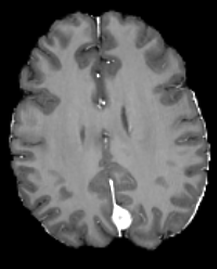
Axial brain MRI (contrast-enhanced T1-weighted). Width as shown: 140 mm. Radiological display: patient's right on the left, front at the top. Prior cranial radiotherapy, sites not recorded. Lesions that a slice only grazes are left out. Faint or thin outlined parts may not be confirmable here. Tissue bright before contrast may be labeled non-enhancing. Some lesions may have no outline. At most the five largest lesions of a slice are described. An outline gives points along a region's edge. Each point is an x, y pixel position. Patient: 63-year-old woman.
Three lesions are outlined on this slice. Over the right cerebral hemisphere there is a sheet-like enhancing lesion, 6 × 2 mm. Its enhancement is faint at this level. Location in the picture: outline 47,230 54,233 54,236 52,236 50,233 48,233. A thin, surface-based enhancing metastasis over the left cerebral hemisphere measures 77 mm from end to end in four parts. Location in the picture: largest parts at outline 203,188 206,188 206,192 204,193 203,199 199,205 198,210 196,212 196,214 193,216 193,220 190,222 189,224 187,225 180,233 178,233 181,227 191,218 191,214 192,213 192,211 195,209 196,204 198,203 199,197 200,196 200,193 203,190 and outline 207,144 209,144 210,161 209,162 209,170 207,171 203,170 203,168 207,166 and outline 207,174 207,185 204,185 204,178. Over the left cerebral hemisphere there is a sheet-like enhancing lesion, 30 mm from end to end in two parts. In the picture: parts at outline 193,93 195,93 195,97 198,101 198,107 201,110 201,116 203,117 203,120 200,120 199,119 199,117 198,116 198,109 196,108 195,102 193,101 and outline 204,124 206,124 206,130 207,131 207,138 206,135 204,133.